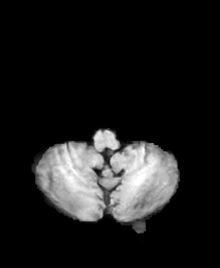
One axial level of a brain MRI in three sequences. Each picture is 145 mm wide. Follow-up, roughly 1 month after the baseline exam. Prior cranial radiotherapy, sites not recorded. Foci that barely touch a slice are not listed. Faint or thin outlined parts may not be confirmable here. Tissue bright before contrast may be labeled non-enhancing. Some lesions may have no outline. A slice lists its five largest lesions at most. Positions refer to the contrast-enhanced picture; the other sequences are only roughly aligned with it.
Unenhanced T1-weighted image.
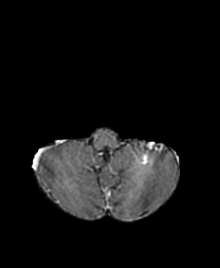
T1-weighted post-gadolinium image.
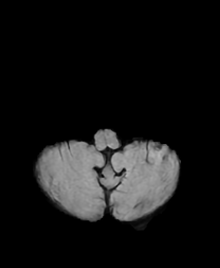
FLAIR image.
An enhancing lesion in the left cerebellar hemisphere measures 12 × 6 mm. It has a non-enhancing center. Bright T2/FLAIR signal (edema or treatment change) of 13 × 10 mm is outlined beside it.